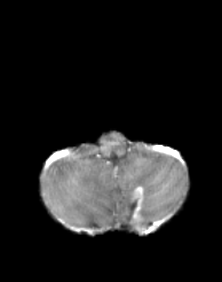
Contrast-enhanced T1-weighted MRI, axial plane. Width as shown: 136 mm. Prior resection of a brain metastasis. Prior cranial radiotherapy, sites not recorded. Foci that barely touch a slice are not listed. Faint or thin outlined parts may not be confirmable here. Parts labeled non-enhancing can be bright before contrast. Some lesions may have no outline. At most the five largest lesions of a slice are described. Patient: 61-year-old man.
Findings: There is a surgical cavity in the left cerebellar hemisphere, 15 × 6 mm on this slice. There is enhancement along the surgical cavity in the left cerebellar hemisphere, measuring 20 mm long and up to 6 mm thick.
Impression: Enhancement along the surgical cavity in the left cerebellar hemisphere.